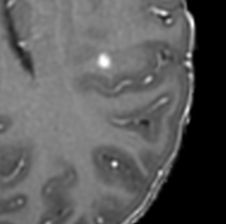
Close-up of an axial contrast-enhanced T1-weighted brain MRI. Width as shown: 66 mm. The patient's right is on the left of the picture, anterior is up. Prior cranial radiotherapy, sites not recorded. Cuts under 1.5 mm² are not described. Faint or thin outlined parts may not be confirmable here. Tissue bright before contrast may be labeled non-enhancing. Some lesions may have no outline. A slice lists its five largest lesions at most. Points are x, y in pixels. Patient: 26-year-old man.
An enhancing lesion in the left parietal lobe measures 6 × 5 mm. Position: (104, 60).